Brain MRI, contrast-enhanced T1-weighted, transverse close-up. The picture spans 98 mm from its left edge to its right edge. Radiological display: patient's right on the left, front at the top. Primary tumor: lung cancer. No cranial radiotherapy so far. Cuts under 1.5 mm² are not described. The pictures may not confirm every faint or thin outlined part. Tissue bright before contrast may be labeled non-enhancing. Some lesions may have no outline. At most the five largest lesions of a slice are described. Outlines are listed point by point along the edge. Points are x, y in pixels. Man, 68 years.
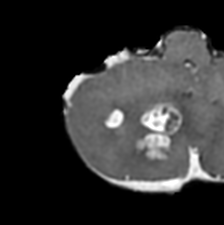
{"lesion 1": "enhancing nodule in the right cerebellar hemisphere, 10 × 9 mm; outline (115, 108) (120, 109) (125, 114) (125, 123) (116, 130) (108, 130) (104, 126) (104, 119) (109, 112)", "lesion 2": "enhancing mass in the medial cerebellum, mostly on the right, 27 × 18 mm, small non-enhancing parts; outline (158, 101) (172, 102) (180, 109) (183, 122) (178, 132) (170, 137) (172, 149) (168, 159) (149, 160) (144, 151) (137, 152) (135, 144) (149, 132) (141, 125) (142, 113)"}